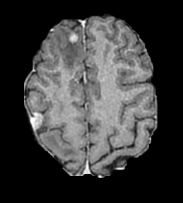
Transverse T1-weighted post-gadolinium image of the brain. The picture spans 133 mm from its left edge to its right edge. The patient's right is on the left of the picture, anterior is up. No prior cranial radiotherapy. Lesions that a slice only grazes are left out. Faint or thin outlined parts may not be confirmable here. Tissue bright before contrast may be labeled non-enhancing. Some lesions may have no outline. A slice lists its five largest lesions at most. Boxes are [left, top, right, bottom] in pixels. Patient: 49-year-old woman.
An enhancing metastasis, 13 × 10 mm, lies in the right frontal lobe. In the picture: box [30, 112, 43, 129]. A metastatic lesion in the right frontal lobe measures 8 × 8 mm. In the picture: box [69, 33, 79, 43]. A poorly enhancing lesion in the right frontal lobe measures 2 mm. Location in the picture: box [74, 84, 76, 86].